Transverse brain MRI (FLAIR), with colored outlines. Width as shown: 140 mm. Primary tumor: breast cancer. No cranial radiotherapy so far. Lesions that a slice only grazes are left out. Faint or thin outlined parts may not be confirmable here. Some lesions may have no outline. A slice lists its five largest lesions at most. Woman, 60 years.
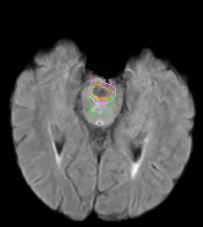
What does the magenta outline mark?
A lesion in the brainstem measures 19 × 15 mm.
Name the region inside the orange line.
The non-enhancing core, 14 × 9 mm.
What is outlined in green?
Edema, covering 1.4 cm² of this slice.